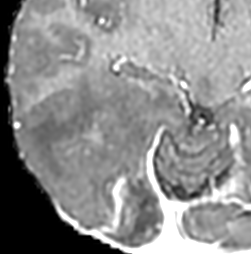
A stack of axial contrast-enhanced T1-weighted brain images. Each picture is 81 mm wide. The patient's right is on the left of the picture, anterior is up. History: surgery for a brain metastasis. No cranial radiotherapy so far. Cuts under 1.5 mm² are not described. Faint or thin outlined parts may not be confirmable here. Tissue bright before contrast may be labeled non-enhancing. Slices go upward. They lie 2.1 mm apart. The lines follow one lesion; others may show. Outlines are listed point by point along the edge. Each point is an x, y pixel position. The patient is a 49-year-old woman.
Slice 1: the lesion has no outline here.
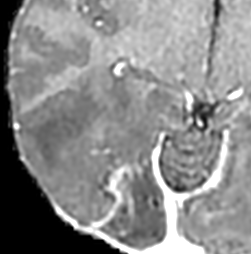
Slice 2: 7 × 3 mm, outline (124, 161) (143, 166) (140, 170) (125, 170) (122, 167).
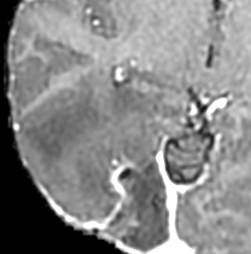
Slice 3: 6 × 3 mm, outline (124, 154) (138, 167) (126, 165) (121, 161).
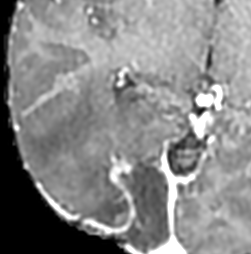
Slice 4: 6 × 3 mm, outline (123, 154) (126, 155) (126, 158) (134, 165) (134, 168) (129, 172) (126, 171) (127, 166) (121, 158).
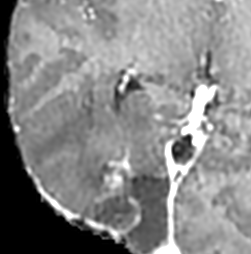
Slice 5: 8 × 5 mm, outline (122, 150) (130, 150) (133, 156) (131, 172) (127, 172) (122, 165) (118, 165).
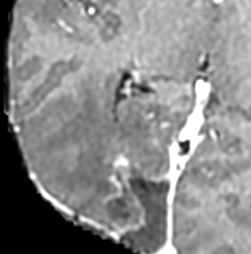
Slice 6: 6 × 6 mm, outline (116, 154) (125, 154) (126, 155) (130, 161) (130, 169) (127, 171) (125, 166) (119, 161) (114, 166) (111, 166) (111, 161).
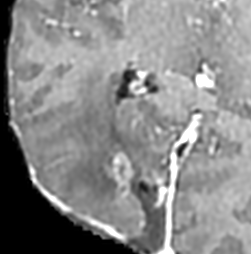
Slice 7: 12 × 10 mm in two parts, parts at outline (118, 150) (130, 154) (135, 172) (133, 175) (119, 161) (116, 164) (117, 171) (112, 174) (102, 169) (104, 164) (108, 165) (111, 162) and outline (120, 177) (122, 178) (122, 181) (126, 184) (125, 187) (120, 187) (114, 181) (115, 178).
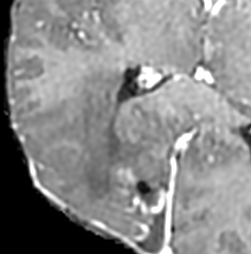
Slice 8: 6 × 5 mm, outline (121, 167) (129, 167) (133, 171) (126, 174) (126, 186) (117, 177) (117, 171).
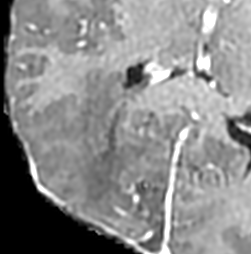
Slice 9: the lesion has no outline here.
- The images show enhancing tissue at the cavity margin in the right parieto-occipital region.
- It extends over 12 mm in the axial plane and 14 mm in height; volume 0.30 mL.